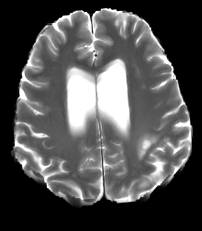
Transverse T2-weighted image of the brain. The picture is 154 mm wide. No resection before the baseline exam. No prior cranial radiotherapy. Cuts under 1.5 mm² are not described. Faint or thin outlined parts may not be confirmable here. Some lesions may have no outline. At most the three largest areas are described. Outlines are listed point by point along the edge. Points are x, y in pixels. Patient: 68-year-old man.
{"edema 1": "23 × 12 mm; outline (143, 135) (158, 135) (159, 139) (141, 159) (137, 156) (137, 142)", "edema 2": "10 × 8 mm; outline (141, 179) (146, 179) (149, 182) (149, 187) (139, 190) (137, 187)"}